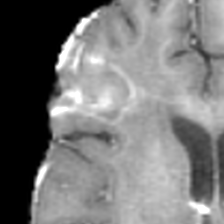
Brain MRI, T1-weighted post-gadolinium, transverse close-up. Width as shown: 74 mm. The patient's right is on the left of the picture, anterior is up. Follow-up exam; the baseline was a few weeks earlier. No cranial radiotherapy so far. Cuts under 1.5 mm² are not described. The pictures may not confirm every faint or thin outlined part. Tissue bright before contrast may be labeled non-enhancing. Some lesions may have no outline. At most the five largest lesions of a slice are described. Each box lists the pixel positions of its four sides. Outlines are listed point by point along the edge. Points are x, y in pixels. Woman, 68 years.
- A resection cavity of 25 × 21 mm lies in the right frontal lobe. Position: box left=59, top=57, right=134, bottom=119.
- Enhancing tissue at the cavity margin in the right frontal lobe measures 30 × 27 mm in two parts. In the picture: parts at outline (123, 74) (136, 83) (138, 95) (134, 111) (129, 113) (119, 125) (104, 125) (98, 123) (95, 117) (84, 117) (81, 113) (65, 113) (60, 119) (53, 118) (51, 111) (64, 93) (78, 102) (88, 104) (91, 108) (110, 108) (113, 104) (127, 104) (133, 91), leaving out outline (103, 110) (116, 110) (119, 112) (119, 117) (117, 119) (106, 119) and box left=70, top=50, right=106, bottom=72.